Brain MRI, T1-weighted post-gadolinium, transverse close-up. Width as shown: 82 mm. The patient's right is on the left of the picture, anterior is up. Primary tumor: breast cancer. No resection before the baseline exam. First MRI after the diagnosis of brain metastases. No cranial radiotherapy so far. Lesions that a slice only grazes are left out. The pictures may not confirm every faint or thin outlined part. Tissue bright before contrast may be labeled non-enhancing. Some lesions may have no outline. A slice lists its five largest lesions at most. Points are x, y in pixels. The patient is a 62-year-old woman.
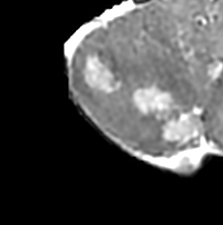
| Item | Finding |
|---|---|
| Lesion 1 | metastatic lesion in the right cerebellar hemisphere, 16 × 11 mm; (96, 74) |
| Lesion 2 | enhancing lesion in the right cerebellar hemisphere, 30 × 17 mm; (177, 125) |
| Lesion 3 | enhancing metastasis in the left medial cerebellum, 8 × 7 mm in the part shown; (214, 68) |